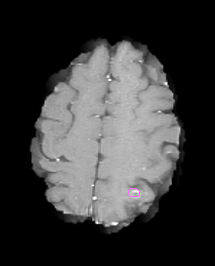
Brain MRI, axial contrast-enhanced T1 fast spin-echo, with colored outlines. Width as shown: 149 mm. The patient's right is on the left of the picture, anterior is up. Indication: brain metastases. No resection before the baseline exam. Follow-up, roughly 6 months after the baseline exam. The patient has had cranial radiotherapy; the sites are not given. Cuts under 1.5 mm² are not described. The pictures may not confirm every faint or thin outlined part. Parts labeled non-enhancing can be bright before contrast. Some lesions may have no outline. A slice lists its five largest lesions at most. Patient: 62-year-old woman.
Magenta: tumor.
A poorly enhancing lesion, 8 × 6 mm, lies in the left parietal lobe.